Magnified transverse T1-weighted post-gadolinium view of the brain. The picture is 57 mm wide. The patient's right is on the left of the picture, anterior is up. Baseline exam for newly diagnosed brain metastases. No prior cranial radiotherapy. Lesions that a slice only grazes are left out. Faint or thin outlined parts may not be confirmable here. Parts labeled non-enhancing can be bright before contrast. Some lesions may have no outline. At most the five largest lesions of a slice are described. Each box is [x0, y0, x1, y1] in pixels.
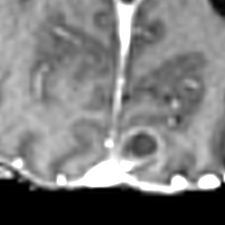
- In the left parieto-occipital region there is a lesion, 13 × 13 mm. In the picture: box [121, 126, 166, 171].